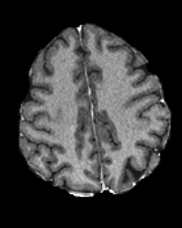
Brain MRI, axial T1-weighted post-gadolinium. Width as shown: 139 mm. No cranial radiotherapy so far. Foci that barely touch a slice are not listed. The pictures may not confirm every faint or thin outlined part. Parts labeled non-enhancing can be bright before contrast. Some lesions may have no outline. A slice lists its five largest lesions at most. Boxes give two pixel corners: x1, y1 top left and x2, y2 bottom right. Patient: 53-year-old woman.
{"lesion 1": "thin, surface-based enhancing metastasis over the right parieto-occipital region, 21 mm long and up to 3 mm thick; box x1=68 y1=191 x2=95 y2=197", "lesion 2": "poorly enhancing lesion in the right frontoparietal region, 9 × 5 mm in two parts; parts at box x1=69 y1=124 x2=75 y2=132 and box x1=71 y1=133 x2=74 y2=136"}